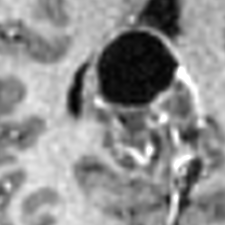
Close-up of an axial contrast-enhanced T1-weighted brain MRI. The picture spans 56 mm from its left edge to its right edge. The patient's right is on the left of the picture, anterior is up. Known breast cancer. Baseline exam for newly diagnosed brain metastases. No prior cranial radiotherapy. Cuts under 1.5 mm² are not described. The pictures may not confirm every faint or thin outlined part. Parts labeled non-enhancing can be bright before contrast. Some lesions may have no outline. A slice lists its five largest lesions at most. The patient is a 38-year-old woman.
A resection cavity of 31 × 27 mm lies in the right cerebral hemisphere. There is enhancing tissue at the cavity margin in the right cerebral hemisphere, measuring 3 mm. There is enhancing tissue at the cavity margin in the right parieto-occipital region, measuring 14 × 12 mm in three parts. Enhancement along the surgical cavity, 3 mm, lies in the right cerebral hemisphere.